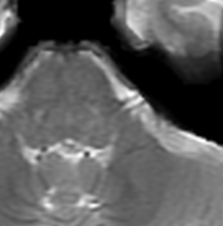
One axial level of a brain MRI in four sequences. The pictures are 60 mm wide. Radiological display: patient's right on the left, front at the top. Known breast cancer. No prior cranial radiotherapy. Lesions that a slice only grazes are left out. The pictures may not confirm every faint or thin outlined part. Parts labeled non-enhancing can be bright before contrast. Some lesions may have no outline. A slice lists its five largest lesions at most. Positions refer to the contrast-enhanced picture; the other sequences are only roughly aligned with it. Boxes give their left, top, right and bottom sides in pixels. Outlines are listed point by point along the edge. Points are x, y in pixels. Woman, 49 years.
T2-weighted image.
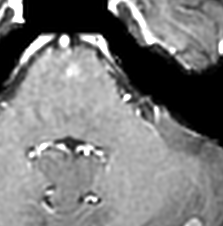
Contrast-enhanced T1-weighted image.
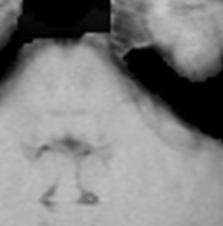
Unenhanced T1-weighted image.
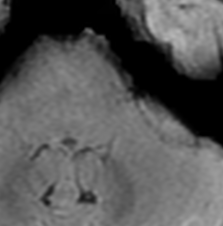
T2 FLAIR image.
In the brainstem there is a metastasis, 6 × 5 mm. No surrounding edema is seen on this slice. Position: outline (71, 61) (80, 63) (82, 74) (70, 79) (64, 76) (64, 68). A metastasis in the left cerebellar hemisphere measures 5 mm in the part shown. Location in the picture: box left=184, top=217, right=201, bottom=225.